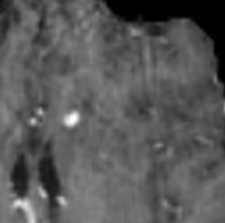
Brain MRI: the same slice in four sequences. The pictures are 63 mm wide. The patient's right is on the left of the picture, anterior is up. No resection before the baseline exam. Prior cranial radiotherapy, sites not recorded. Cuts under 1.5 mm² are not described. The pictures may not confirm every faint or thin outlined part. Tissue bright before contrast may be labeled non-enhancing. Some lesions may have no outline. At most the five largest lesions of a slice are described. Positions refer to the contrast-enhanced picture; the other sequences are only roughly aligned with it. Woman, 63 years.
Contrast-enhanced T1-weighted image.
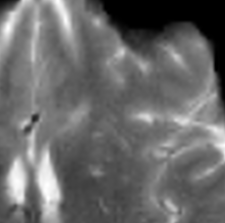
T2-weighted image.
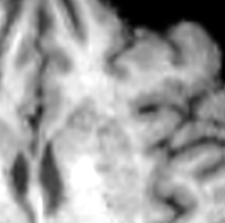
Pre-contrast T1-weighted image.
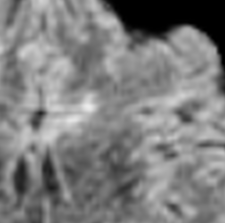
FLAIR image.
In the left cerebral hemisphere there is an enhancing lesion, 6 × 5 mm. T2/FLAIR-bright signal around it, in keeping with edema, spans 16 × 8 mm.